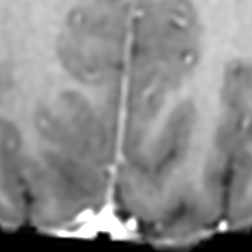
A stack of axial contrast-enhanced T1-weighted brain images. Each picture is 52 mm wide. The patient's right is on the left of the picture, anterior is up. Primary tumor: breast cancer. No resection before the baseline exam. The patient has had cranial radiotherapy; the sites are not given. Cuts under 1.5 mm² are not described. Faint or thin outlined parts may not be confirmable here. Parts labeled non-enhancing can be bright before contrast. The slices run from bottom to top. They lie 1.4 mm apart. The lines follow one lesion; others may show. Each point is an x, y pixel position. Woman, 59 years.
Slice 1: the lesion has no outline here.
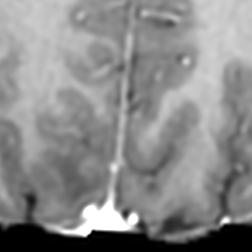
Slice 2: 6 × 5 mm, faint, (86, 167).
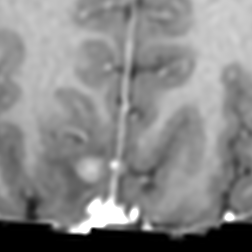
Slice 3: 7 × 6 mm, (91, 169).
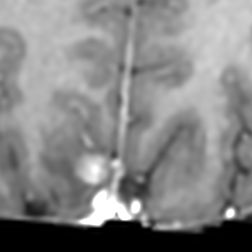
Slice 4: 8 × 7 mm, (91, 168).
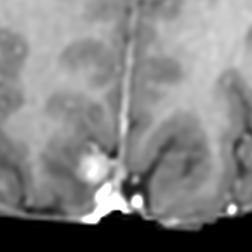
Slice 5: 8 × 8 mm, (92, 168).
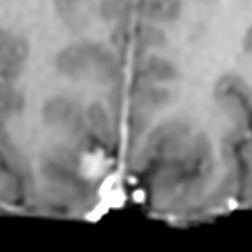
Slice 6: 8 × 7 mm, (91, 166).
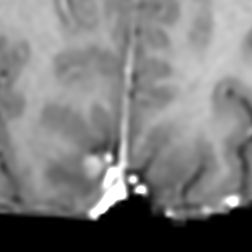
Slice 7: 5 × 4 mm, (93, 165).
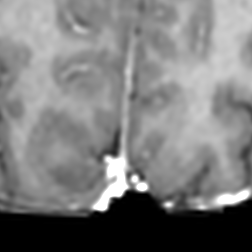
Slice 8: the lesion has no outline here.
{"lesion": "enhancing nodule in the right parieto-occipital region", "size": "8 × 8 mm axial, 10 mm high, 0.25 mL"}